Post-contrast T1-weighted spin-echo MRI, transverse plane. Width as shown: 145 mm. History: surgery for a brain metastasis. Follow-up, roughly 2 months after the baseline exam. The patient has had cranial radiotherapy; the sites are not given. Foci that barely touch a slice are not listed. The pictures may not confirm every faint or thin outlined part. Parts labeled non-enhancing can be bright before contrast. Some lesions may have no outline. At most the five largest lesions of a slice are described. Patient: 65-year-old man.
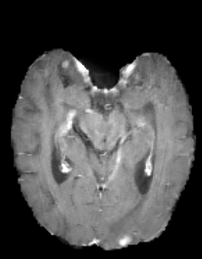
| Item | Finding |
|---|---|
| Lesions on this slice | 2 |
| Lesion 1 | enhancing nodule in the right temporal lobe, 5 × 5 mm |
| Lesion 2 | metastatic lesion in the left parieto-occipital region, 11 × 8 mm |